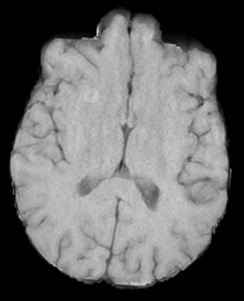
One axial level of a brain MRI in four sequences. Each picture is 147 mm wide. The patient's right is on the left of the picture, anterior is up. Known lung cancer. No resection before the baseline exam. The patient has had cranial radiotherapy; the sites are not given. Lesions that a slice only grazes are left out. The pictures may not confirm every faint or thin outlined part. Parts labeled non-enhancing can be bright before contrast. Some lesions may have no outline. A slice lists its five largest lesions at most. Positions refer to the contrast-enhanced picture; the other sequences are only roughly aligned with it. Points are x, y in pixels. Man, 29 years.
Pre-contrast T1-weighted image.
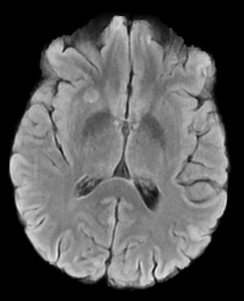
T2 FLAIR image.
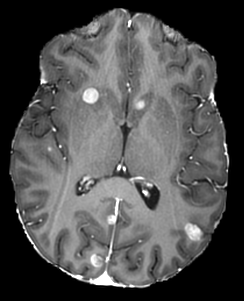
Post-contrast T1-weighted image.
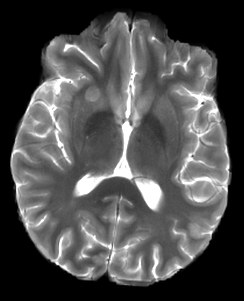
T2-weighted image.
- This slice shows six metastases.
- An enhancing metastasis in the right deep gray matter measures 11 × 11 mm. Location in the picture: (90, 95).
- A metastasis in the right parieto-occipital region measures 10 × 8 mm. Location in the picture: (96, 261).
- An enhancing lesion in the paramedian parietal region measures 7 × 6 mm. Position: (111, 218).
- In the left cerebral hemisphere there is an enhancing nodule, 8 × 7 mm. Location in the picture: (140, 104).
- In the left parietal lobe there is an enhancing metastasis, 13 × 10 mm. Position: (193, 232).